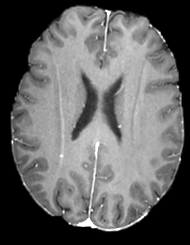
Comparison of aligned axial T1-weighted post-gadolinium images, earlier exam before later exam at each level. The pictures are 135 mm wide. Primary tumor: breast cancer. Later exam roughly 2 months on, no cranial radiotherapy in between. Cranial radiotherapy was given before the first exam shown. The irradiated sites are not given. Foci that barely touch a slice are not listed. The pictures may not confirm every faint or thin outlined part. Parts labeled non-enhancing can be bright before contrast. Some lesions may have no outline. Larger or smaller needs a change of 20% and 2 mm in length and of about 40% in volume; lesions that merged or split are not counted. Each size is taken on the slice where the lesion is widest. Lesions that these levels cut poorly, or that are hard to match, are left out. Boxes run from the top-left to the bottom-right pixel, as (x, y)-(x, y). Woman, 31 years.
Level 1, earlier: lesion in the right parietal lobe, 4 mm, box (59, 155)-(64, 159).
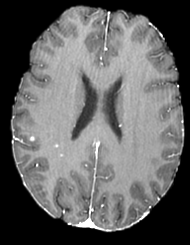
Level 1, later: the lesion in the right parietal lobe measures 4 mm, previously 4 mm (volume 0.03 to 0.02 mL), box (59, 154)-(64, 157); the lesion in the right parietal lobe has newly appeared (5 mm), box (30, 136)-(36, 142); the lesion in the right parietal lobe is new, measuring 4 mm, box (54, 145)-(59, 149).
- Among the lesions described: two new.